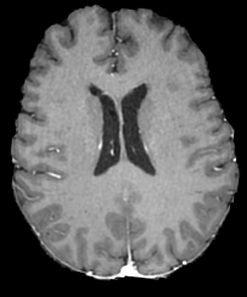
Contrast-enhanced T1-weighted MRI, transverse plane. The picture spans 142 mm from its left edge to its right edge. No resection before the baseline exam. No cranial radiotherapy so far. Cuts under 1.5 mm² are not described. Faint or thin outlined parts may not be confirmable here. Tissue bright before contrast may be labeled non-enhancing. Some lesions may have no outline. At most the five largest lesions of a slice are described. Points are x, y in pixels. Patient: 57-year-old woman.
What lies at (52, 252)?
There is a plaque-like enhancing deposit over the right parieto-occipital region, measuring 48 mm from end to end in two parts.